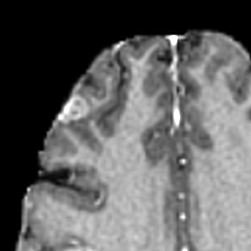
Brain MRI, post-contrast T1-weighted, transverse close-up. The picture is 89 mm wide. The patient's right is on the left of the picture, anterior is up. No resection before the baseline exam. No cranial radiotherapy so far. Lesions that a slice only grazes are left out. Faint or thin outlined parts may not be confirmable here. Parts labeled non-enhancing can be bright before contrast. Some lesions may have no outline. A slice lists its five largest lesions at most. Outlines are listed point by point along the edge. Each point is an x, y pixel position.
An enhancing lesion in the right frontal lobe measures 11 × 9 mm. A non-enhancing core lies within it. In the picture: outline 75,94 86,100 90,111 85,118 68,120 66,123 60,116 64,112 67,100. A poorly enhancing lesion, 10 × 2 mm in the part shown, lies in the right frontoparietal region. Location in the picture: outline 73,246 90,246 93,250 65,250 70,250.